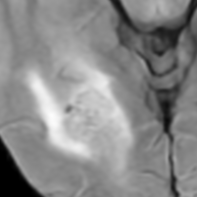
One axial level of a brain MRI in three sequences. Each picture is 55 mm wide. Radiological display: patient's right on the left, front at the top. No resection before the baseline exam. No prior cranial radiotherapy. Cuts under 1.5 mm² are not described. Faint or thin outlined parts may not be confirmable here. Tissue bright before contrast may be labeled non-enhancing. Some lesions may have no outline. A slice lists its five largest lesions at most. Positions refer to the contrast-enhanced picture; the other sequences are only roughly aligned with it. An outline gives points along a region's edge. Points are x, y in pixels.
FLAIR image.
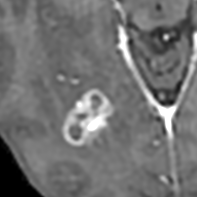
T1-weighted post-gadolinium image.
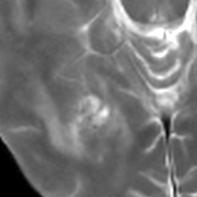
T2-weighted image.
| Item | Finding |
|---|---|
| Lesion 1 | enhancing metastasis in the right temporo-occipital region, 19 × 13 mm, partly non-enhancing, edema 40 × 26 mm; outline (90, 85) (111, 99) (114, 115) (90, 144) (73, 150) (61, 134) (64, 114) |